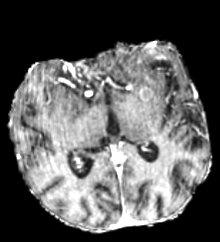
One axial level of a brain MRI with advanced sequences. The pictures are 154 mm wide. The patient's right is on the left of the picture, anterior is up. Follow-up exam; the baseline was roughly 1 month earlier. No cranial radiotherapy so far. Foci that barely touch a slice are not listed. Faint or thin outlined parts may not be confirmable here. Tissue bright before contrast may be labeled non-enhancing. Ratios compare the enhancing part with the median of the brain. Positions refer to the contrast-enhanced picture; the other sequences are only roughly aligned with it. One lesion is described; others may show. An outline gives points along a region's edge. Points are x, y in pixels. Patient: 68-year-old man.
Post-contrast T1-weighted image.
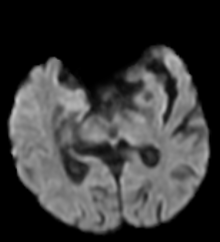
Diffusion-weighted image.
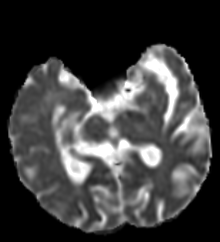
ADC map.
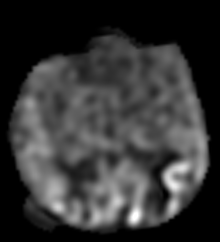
ASL perfusion image.
- An enhancing metastasis, 11 × 10 mm, lies in the left deep gray matter. A non-enhancing core lies within it. In the picture: outline 143,87 151,88 154,91 154,96 149,101 143,101 140,99 140,89.
- The ADC of the enhancing part is about 1.1 times that of brain.
- The ASL signal of the enhancing part is about 1.0 times that of brain.